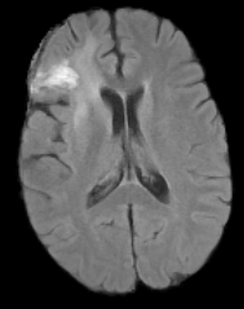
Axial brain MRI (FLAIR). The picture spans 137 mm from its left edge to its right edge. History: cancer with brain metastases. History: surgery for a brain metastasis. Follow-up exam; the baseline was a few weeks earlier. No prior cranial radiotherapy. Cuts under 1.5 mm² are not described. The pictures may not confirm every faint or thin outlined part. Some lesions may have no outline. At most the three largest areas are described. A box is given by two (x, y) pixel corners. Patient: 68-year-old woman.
{"edema 1": "56 × 26 mm in the right frontal lobe; box (67, 35)-(104, 133)", "edema 2": "12 × 5 mm in the right frontal lobe; box (36, 89)-(58, 97)"}